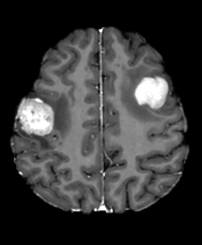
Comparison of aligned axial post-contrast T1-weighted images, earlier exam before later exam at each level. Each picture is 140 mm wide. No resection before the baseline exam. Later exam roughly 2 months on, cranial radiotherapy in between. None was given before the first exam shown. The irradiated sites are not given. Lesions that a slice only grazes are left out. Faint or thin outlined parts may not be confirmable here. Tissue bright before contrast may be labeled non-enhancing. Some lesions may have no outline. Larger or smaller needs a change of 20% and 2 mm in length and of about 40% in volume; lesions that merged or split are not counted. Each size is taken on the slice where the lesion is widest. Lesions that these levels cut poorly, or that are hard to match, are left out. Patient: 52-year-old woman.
Level 1, earlier: lesion in the right frontoparietal region, 31 mm; lesion in the left frontal lobe, 26 mm.
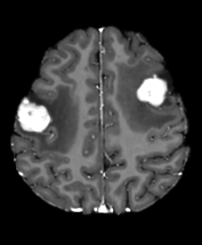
Level 1, later: the lesion in the right frontoparietal region measures 27 mm against 31 mm before (volume 9.0 to 5.3 mL); the lesion in the left frontal lobe measures 25 mm against 26 mm before (volume 6.4 to 4.5 mL).
Outlined metastases on the whole exam: two earlier, two now. Their total volume went from 15 to 9.8 mL.